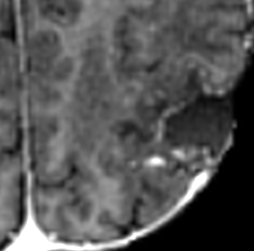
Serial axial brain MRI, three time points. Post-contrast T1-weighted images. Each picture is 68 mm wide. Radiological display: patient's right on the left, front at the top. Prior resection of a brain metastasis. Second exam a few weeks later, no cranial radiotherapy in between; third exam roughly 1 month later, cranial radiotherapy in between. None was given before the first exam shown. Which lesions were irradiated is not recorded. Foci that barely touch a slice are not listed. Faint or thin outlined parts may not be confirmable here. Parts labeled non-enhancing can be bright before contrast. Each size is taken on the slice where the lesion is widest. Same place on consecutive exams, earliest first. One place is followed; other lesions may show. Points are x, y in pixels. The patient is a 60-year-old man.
First exam: 6 × 4 mm, 0.04 mL, (155, 158).
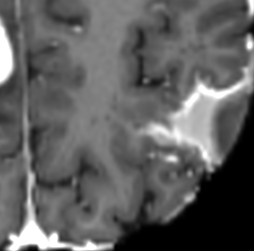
Second exam: no lesion outlined at this place.
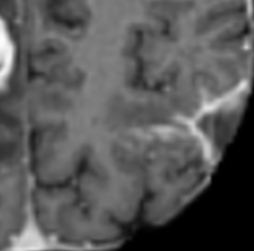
Third exam: no lesion outlined at this place.
Findings: Target: enhancement along the surgical cavity in the left parieto-occipital region. On the second exam, it is no longer outlined (previously 6 mm). On the third exam, it still has no outline.
Impression: Lesion in the left parieto-occipital region: no longer outlined.